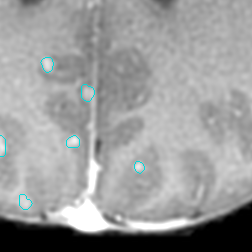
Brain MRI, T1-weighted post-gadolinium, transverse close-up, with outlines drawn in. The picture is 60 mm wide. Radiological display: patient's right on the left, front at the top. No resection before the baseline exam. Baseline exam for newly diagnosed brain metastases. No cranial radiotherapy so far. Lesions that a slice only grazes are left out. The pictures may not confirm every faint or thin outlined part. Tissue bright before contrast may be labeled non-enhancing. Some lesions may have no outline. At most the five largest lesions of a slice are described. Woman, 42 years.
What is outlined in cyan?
An enhancing lesion in the right parieto-occipital region measures 5 mm in the part shown. A lesion in the right parieto-occipital region measures 4 mm. It is faint on this slice. There is a poorly enhancing lesion in the right parietal lobe, measuring 4 mm. A faint lesion in the paramedian parieto-occipital region measures 3 mm. There is an enhancing nodule in the paramedian parietal region, measuring 4 mm.